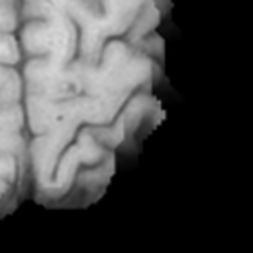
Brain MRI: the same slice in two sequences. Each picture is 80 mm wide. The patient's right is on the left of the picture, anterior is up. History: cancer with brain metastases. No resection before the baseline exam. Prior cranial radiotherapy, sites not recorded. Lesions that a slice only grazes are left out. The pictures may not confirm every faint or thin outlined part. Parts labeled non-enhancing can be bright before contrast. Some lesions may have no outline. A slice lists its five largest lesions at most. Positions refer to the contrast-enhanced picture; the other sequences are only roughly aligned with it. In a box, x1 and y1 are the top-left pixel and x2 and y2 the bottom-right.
Pre-contrast T1-weighted image.
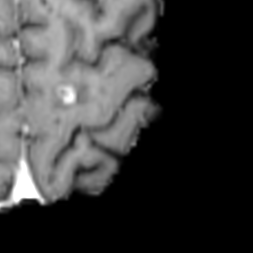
Post-contrast T1-weighted image.
A metastasis, 8 × 8 mm, lies in the left frontoparietal region. Location in the picture: box x1=55 y1=83 x2=77 y2=106.